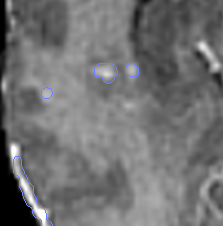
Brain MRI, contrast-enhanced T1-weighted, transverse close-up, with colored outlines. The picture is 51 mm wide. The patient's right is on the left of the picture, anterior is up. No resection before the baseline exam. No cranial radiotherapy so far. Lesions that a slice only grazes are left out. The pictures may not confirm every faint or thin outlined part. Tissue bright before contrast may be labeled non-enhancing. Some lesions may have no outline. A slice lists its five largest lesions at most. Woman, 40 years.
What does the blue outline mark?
A sheet-like enhancing lesion, 18 mm long and up to 3 mm thick in the part shown, lies over the right cerebral hemisphere. There is a faint lesion in the right temporal lobe, measuring 2 mm. In the right temporal lobe there is an enhancing metastasis, 5 × 4 mm. An enhancing lesion in the right temporal lobe measures 3 mm.